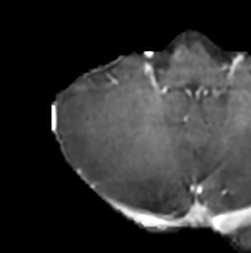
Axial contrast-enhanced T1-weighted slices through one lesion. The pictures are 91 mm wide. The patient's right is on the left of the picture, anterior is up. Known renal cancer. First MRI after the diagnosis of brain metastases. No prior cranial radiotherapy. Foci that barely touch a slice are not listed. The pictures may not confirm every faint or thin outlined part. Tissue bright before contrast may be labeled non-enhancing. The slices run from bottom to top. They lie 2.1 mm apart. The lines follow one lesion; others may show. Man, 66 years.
Slice 1: the lesion has no outline here.
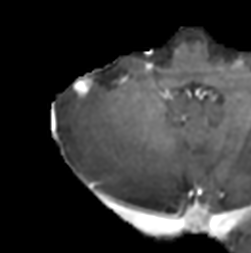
Slice 2: 7 × 6 mm.
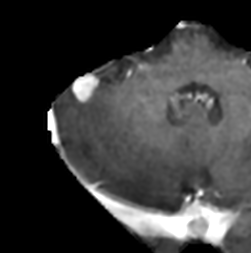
Slice 3: 12 × 10 mm.
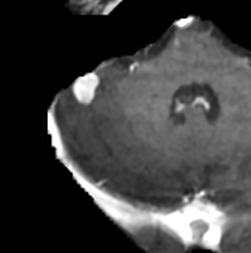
Slice 4: 12 × 10 mm.
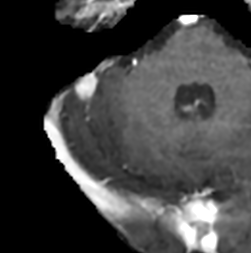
Slice 5: 11 × 8 mm.
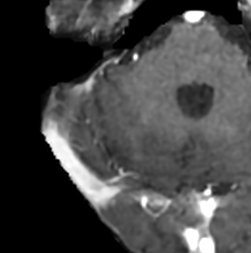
Slice 6: 5 × 4 mm.
The images show a metastatic lesion in the right cerebellar hemisphere. It measures 12 × 10 mm in the axial plane and 10 mm in total height, with a volume of 0.60 mL.